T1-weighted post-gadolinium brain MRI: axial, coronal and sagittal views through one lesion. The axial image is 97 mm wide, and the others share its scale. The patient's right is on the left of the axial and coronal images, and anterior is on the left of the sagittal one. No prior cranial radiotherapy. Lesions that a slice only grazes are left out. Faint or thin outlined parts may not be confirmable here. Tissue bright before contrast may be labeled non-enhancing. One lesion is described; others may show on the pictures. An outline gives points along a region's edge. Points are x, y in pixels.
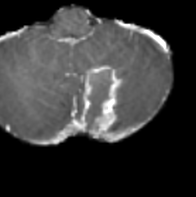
Axial: 34 mm long and up to 8 mm thick, outline (99, 65) (108, 65) (112, 69) (117, 69) (117, 75) (123, 81) (117, 91) (117, 104) (114, 107) (117, 120) (104, 133) (98, 133) (93, 128) (93, 123) (103, 113) (103, 103) (109, 98) (110, 85) (113, 83) (109, 71) (102, 71) (91, 79) (93, 94) (89, 99) (90, 109) (88, 114) (83, 112) (87, 72).
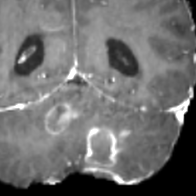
Coronal: 28 mm long and up to 5 mm thick, outline (93, 126) (109, 128) (117, 135) (120, 130) (128, 130) (130, 134) (118, 145) (120, 153) (117, 156) (117, 164) (107, 171) (89, 171) (93, 165) (85, 161) (87, 134), leaving out outline (99, 133) (109, 134) (110, 156) (108, 164) (93, 160) (93, 145) (91, 140) (94, 135).
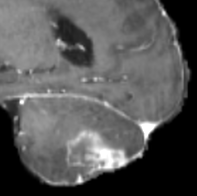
Sagittal: 32 × 21 mm, outline (79, 130) (94, 130) (103, 136) (109, 147) (122, 148) (128, 163) (114, 171) (96, 173) (87, 164) (84, 167) (69, 166) (73, 160) (68, 153) (68, 140), leaving out outline (84, 140) (88, 142) (87, 154) (82, 157) (79, 154) (74, 154) (74, 148) (78, 147).
The images show enhancement along the surgical cavity in the left cerebellar hemisphere. It extends over 34 mm in the axial plane and 23 mm in height; volume 4.3 mL.